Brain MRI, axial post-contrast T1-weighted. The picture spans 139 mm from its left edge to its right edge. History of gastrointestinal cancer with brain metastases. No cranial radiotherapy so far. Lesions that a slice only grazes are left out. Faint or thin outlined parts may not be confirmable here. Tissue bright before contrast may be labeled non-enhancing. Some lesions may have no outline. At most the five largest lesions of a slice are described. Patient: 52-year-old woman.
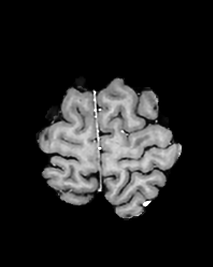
An enhancing metastasis, 3 mm, lies in the left frontal lobe.